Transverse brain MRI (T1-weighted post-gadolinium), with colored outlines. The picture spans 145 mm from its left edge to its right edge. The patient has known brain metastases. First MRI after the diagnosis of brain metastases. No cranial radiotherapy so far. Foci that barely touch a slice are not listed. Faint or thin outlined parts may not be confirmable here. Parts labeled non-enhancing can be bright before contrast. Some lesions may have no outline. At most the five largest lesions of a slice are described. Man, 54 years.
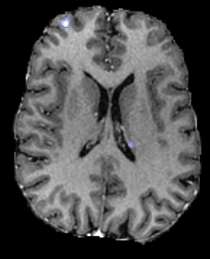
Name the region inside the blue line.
An enhancing metastasis in the right frontal lobe measures 7 × 6 mm. In the left cerebral hemisphere there is an enhancing lesion, 4 mm.